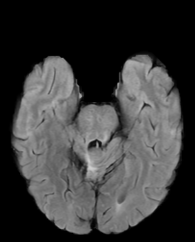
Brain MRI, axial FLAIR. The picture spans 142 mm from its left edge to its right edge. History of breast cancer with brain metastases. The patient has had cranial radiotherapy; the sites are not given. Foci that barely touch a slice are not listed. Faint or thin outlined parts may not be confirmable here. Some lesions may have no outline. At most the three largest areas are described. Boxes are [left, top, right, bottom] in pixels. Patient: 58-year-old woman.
- The surgical cavity in the right posterior fossa is bordered by 19 × 9 mm of bright signal, edema or treatment change. Extent of the bright signal: box [84, 152, 97, 177].